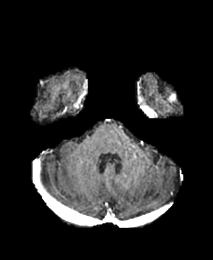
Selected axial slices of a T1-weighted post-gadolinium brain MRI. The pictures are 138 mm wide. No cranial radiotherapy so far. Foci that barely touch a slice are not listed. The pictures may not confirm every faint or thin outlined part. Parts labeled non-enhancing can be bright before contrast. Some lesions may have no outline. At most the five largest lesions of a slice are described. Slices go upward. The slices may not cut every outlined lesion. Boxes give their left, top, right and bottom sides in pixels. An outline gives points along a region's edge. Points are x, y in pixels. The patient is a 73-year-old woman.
Slice 1: No metastasis recorded here.
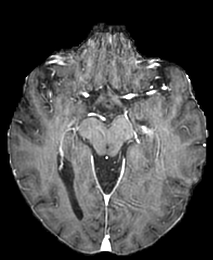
Slice 2: No lesion marked on this slice.
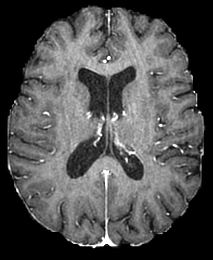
Slice 3: No lesion marked on this slice.
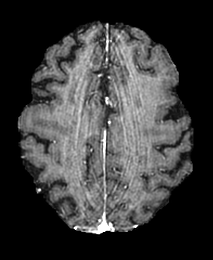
Slice 4: No lesion marked on this slice.
- No enhancing metastasis is recorded on this study.